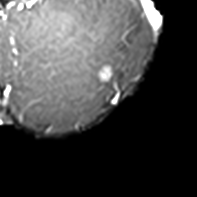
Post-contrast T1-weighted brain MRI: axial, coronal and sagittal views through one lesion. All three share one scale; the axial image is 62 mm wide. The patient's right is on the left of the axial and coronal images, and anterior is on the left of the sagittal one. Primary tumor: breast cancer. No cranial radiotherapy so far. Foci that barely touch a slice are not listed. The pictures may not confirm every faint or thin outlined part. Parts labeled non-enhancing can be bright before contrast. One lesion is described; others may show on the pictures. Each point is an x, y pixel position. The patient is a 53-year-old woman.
Axial: 6 × 5 mm, (105, 73).
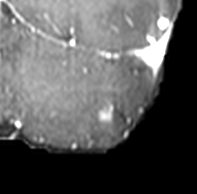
Coronal: 7 × 6 mm, (105, 114).
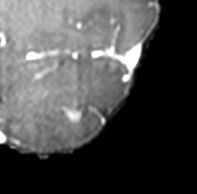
Sagittal: 6 × 5 mm, (73, 114).
Findings: The images show an enhancing metastasis in the left cerebellar hemisphere. It measures 6 × 5 mm in the axial plane and 5 mm in total height, with a volume of 0.07 mL.